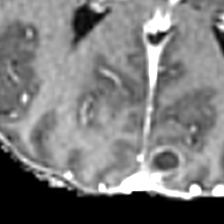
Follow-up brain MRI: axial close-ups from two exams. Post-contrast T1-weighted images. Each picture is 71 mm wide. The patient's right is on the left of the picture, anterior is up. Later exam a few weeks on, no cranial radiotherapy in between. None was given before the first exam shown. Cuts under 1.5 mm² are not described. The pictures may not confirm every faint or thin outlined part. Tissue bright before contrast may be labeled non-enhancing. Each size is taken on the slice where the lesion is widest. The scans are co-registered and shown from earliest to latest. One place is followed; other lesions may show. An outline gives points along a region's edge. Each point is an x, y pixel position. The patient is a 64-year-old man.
First exam: 14 × 13 mm, 0.86 mL, outline (157, 146) (174, 146) (186, 156) (186, 173) (178, 182) (172, 177) (152, 180) (150, 153).
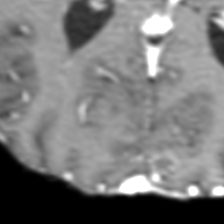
Second exam: 11 × 9 mm, 0.28 mL, faint, outline (164, 148) (175, 153) (181, 165) (166, 175) (154, 177) (149, 160) (154, 152) (161, 152).
- Target: a metastasis in the left parieto-occipital region.
- On the second exam, it measures 11 mm, previously 14 mm (volume 0.86 to 0.28 mL).